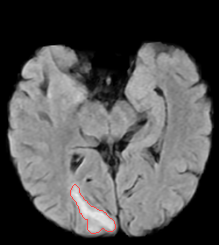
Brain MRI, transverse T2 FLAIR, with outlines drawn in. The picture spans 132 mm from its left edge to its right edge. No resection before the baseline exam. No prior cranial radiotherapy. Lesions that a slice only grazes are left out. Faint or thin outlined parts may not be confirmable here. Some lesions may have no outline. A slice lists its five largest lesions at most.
Red: edema.